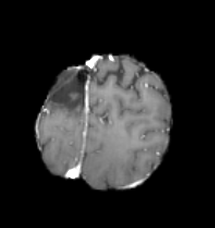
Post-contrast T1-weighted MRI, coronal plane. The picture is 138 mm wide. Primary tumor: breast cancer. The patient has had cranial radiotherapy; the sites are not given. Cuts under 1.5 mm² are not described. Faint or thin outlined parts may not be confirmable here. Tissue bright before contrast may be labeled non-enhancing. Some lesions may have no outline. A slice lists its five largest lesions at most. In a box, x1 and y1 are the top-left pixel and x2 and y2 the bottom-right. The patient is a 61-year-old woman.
Findings: A resection cavity of 33 × 25 mm lies in the right parieto-occipital region. Position: box x1=49 y1=69 x2=86 y2=115.
Impression: Surgical cavity.